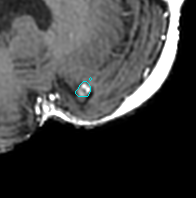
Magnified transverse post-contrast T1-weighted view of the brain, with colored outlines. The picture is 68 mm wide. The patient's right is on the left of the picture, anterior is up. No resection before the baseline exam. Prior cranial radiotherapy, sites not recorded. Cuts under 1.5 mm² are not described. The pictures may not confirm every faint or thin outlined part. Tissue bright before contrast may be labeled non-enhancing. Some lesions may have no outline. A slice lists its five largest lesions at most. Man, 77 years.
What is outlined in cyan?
In the left cerebellar hemisphere there is a metastasis, 6 × 4 mm.